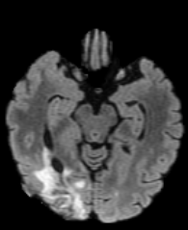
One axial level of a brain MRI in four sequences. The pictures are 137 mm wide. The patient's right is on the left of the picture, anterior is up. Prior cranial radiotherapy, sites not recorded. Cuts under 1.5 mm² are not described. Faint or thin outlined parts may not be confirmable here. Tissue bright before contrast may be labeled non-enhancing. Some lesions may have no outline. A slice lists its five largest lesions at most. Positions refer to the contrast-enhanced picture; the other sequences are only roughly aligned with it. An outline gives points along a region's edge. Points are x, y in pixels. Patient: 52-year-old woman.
T2 FLAIR image.
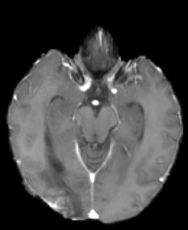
Post-contrast T1-weighted image.
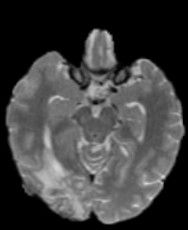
T2-weighted image.
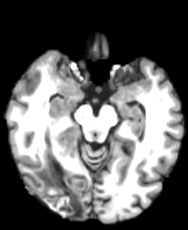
Pre-contrast T1-weighted image.
{"cavity": "near the tentorium on the right, 5 × 4 mm, edema 58 × 33 mm; outline (49, 190) (56, 191) (56, 193) (49, 194)", "lesion 1": "enhancing tissue at the cavity margin over the right occipital region, 16 mm from end to end in two parts, within the edema around the cavity; parts at outline (42, 198) (48, 200) (49, 202) (52, 203) (54, 203) (58, 198) (62, 198) (58, 201) (58, 210) (51, 209) (51, 208) (42, 200) and outline (59, 206) (61, 206) (62, 209) (59, 209)"}